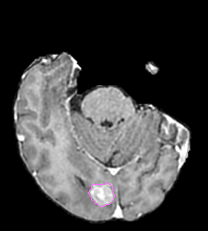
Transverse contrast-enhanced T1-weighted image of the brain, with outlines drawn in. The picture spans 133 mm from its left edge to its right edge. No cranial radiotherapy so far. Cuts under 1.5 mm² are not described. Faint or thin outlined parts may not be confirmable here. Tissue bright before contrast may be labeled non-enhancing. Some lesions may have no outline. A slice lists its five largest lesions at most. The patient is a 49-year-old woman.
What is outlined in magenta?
An enhancing lesion in the right cerebral hemisphere measures 16 × 15 mm.